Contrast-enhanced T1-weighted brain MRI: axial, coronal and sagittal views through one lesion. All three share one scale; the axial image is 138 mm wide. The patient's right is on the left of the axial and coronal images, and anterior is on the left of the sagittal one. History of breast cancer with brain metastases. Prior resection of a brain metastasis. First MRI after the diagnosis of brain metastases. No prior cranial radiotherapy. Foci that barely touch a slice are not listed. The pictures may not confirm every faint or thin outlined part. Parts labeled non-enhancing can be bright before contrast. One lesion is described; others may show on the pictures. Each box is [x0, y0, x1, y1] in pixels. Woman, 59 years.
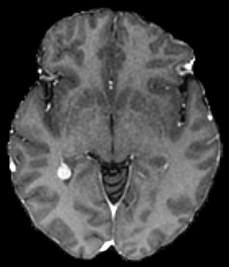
Axial: 11 × 9 mm, box [58, 163, 71, 180].
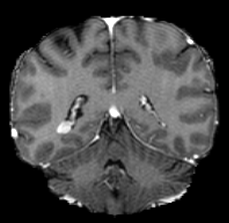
Coronal: 12 × 8 mm, box [56, 122, 74, 134].
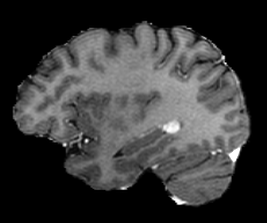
Sagittal: 11 × 8 mm, box [163, 122, 180, 134].
There is an enhancing lesion in the right cerebral hemisphere. Overall size: 11 × 9 mm axially, 8 mm craniocaudally; volume 0.37 mL.